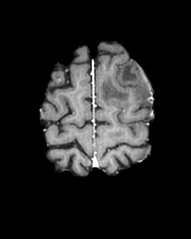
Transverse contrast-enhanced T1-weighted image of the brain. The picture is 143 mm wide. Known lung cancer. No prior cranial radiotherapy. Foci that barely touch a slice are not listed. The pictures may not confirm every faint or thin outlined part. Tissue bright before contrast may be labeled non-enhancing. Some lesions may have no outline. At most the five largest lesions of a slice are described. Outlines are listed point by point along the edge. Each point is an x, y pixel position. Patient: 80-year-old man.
This slice shows two metastases. In the right frontal lobe there is an enhancing lesion, 5 × 4 mm. Location in the picture: outline 59,78 61,78 61,82 60,84 57,84 56,83 56,79 58,79. An enhancing mass, 41 × 8 mm in two parts, lies in the left frontal lobe. In the picture: parts at outline 136,64 140,65 140,66 143,68 143,70 146,76 149,79 149,82 153,88 153,90 152,89 151,90 154,98 153,103 151,103 152,101 151,100 151,96 152,95 149,92 149,89 145,83 144,79 141,76 140,72 and outline 152,110 154,110 154,113 153,114 154,116 153,117 150,117 149,116 152,111.